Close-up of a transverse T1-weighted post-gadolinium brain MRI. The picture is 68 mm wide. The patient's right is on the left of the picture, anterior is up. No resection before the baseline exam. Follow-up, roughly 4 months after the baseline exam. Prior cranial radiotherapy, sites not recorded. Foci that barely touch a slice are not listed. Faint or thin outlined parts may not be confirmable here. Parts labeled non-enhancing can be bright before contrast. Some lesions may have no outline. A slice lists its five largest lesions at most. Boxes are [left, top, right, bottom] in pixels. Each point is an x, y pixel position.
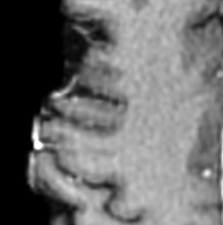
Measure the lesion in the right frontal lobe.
About 3 mm.
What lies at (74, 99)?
In the right frontal lobe there is a metastasis, 3 mm.